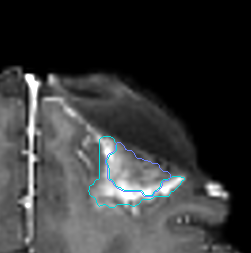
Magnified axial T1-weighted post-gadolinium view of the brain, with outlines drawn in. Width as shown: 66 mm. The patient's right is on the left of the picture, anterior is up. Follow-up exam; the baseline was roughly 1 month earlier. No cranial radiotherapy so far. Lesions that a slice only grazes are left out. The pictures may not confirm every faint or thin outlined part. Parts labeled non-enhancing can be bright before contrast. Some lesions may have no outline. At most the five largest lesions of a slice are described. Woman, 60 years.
Cyan: tumor; blue: surgical cavity.
A resection cavity of 18 × 12 mm lies in the left frontal lobe. In the left frontal lobe there is enhancing tissue at the cavity margin, 25 mm long and up to 6 mm thick.